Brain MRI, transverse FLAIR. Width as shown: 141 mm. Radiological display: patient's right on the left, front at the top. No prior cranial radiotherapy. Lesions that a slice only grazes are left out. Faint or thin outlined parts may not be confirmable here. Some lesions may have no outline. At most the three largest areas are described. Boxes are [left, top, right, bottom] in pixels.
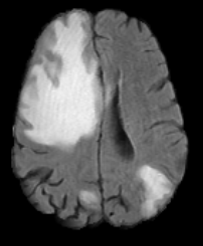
An area of bright signal 96 × 58 mm across, in keeping with edema, touches no outlined lesion on this slice. Extent of the bright signal: box [20, 13, 104, 149]. Edema of 35 × 23 mm is seen at this level, with no outlined lesion in it. Extent of the bright signal: box [138, 165, 172, 215]. Edema of 13 × 9 mm is seen at this level, with no outlined lesion in it. Extent of the bright signal: box [80, 191, 96, 204].